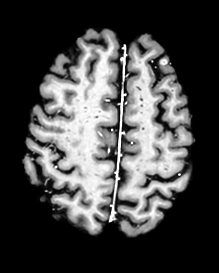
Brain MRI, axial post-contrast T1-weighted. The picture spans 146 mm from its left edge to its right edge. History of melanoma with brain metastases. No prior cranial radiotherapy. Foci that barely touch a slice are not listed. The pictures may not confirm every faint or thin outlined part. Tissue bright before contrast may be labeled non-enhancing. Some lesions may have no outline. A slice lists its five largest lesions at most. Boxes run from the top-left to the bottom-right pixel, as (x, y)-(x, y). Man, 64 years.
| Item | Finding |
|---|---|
| Lesion 1 | enhancing lesion in the left frontal region, 6 × 5 mm; box (159, 59)-(168, 65) |